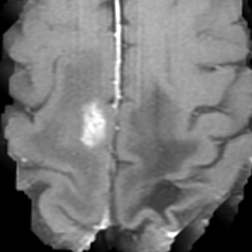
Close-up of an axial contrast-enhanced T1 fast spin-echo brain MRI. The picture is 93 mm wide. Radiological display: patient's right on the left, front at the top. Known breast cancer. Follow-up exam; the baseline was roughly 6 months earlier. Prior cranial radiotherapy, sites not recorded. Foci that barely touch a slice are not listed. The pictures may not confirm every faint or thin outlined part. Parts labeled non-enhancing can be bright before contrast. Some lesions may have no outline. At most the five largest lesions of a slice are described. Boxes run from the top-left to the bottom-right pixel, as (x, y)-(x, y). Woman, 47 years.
A metastatic lesion, 13 × 9 mm, lies in the right frontal lobe. In the picture: box (79, 112)-(104, 147).